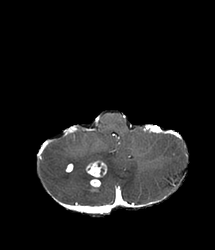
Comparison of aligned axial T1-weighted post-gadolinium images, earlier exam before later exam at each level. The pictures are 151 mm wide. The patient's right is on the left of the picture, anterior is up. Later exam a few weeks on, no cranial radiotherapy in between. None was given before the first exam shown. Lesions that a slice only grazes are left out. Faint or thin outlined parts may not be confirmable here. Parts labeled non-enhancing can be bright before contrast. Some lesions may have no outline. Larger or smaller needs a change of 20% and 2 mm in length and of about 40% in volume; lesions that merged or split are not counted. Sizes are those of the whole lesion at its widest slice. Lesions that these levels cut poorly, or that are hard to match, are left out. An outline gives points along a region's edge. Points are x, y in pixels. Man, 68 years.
Level 1, earlier: lesion in the right cerebellar hemisphere, 8 mm, outline 71,162 74,167 72,172 67,173 66,167.
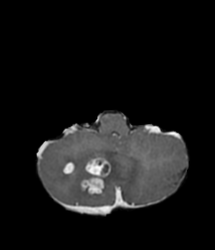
Level 1, later: the lesion in the right cerebellar hemisphere increased from 8 to 10 mm, outline 70,161 75,164 76,170 71,175 65,175 63,173 63,167.
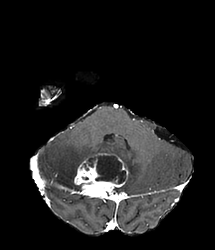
Level 2, earlier: lesion in the medial cerebellum, mostly on the right, 40 mm, outline 97,153 117,155 129,171 125,185 103,199 83,195 80,187 73,183 82,161.
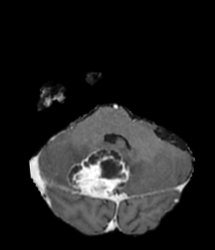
Level 2, later: the lesion in the medial cerebellum, mostly on the right measures 46 mm against 40 mm before (volume 16 to 21 mL), outline 99,148 118,151 125,165 130,166 130,176 123,190 116,189 105,199 85,196 67,181 71,166.
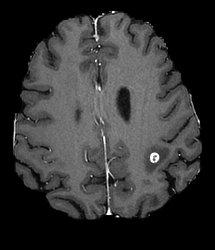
Level 3, earlier: lesion in the left frontoparietal region, 9 mm, outline 152,152 157,152 160,155 160,160 155,164 150,162 150,154.
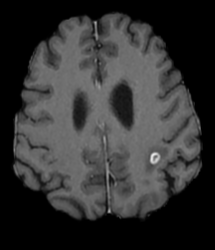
Level 3, later: the lesion in the left frontoparietal region measures 10 mm against 9 mm before (volume 0.22 to 0.29 mL), outline 153,152 160,153 161,157 156,165 150,163 150,155.
{"changes": "one larger"}